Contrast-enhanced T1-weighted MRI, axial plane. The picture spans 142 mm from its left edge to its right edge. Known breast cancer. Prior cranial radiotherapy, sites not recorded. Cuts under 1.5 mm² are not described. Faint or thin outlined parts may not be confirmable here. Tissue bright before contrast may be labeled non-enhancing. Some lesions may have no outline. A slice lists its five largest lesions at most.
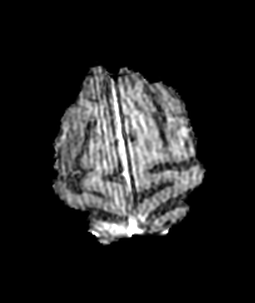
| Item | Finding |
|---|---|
| Lesion 1 | enhancing nodule in the left frontal lobe, 6 × 6 mm |